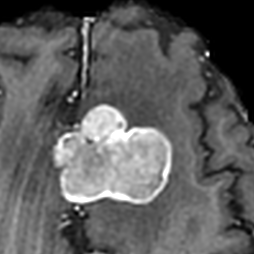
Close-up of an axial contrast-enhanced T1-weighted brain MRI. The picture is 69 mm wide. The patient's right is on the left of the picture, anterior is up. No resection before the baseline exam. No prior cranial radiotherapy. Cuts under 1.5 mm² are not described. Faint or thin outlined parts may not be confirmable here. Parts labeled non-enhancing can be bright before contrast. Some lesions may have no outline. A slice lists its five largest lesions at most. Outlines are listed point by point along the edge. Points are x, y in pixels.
Findings: There is a metastasis in the left cerebral hemisphere, measuring 34 × 29 mm. It has a part labeled non-enhancing. Location in the picture: outline (95, 104) (113, 104) (132, 127) (154, 127) (171, 141) (174, 169) (150, 204) (69, 204) (61, 196) (53, 146).
Impression: Metastasis in the left cerebral hemisphere.